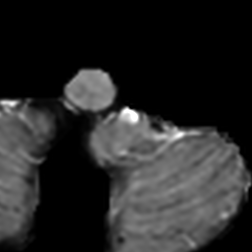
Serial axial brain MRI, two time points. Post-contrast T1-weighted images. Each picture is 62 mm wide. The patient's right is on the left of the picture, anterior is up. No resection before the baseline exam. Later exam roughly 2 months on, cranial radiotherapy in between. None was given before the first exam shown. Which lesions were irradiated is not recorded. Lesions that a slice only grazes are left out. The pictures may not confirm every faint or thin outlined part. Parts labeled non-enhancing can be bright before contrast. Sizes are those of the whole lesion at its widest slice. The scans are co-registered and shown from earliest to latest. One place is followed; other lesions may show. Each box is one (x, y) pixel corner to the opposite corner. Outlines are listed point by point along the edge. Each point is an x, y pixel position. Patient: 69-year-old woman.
First exam: 6 × 4 mm, 0.06 mL, outline 124,106 141,114 139,125 132,127 118,118.
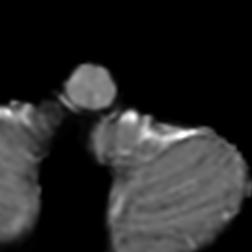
Second exam: 5 × 4 mm, 0.04 mL, box (121, 112) to (138, 127).
Target: a lesion in the left medial cerebellum. On the second exam, it measures 5 mm against 6 mm before (volume 0.06 to 0.04 mL).